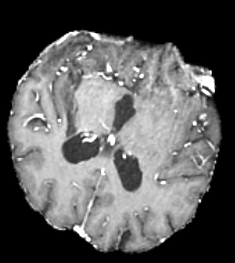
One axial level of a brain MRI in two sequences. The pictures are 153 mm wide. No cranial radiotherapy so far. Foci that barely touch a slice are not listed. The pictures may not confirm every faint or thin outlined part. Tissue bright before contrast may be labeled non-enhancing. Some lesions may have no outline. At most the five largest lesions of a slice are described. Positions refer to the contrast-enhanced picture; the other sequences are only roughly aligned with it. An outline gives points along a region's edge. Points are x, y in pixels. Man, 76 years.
Contrast-enhanced T1-weighted image.
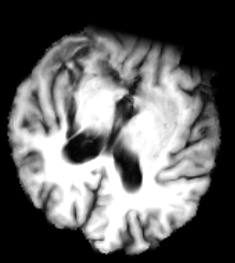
Unenhanced T1-weighted image.
- Postoperative cavity in the right cerebral hemisphere, 17 × 14 mm. Position: outline 72,59 79,63 86,74 81,77 79,84 70,84 68,70 62,67 67,62 72,69 73,67 70,61.
- Enhancing tissue at the cavity margin in the right cerebral hemisphere measures 10 × 5 mm in two parts. Its enhancement is faint at this level. In the picture: parts at outline 68,62 72,62 73,69 76,70 76,73 73,73 73,71 70,69 70,67 68,66 and outline 78,69 81,69 81,72 79,72.